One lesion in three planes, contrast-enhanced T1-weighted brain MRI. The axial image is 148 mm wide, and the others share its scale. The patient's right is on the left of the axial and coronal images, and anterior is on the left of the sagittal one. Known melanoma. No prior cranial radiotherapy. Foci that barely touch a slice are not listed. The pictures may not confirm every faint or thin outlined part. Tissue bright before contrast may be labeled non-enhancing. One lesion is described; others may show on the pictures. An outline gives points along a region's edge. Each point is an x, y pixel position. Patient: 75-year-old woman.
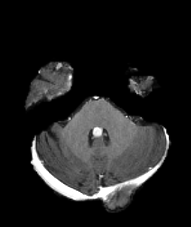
Axial: 10 × 9 mm, outline 95,126 102,127 103,129 103,134 99,138 93,136 93,129.
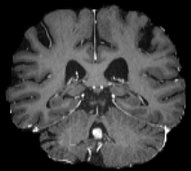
Coronal: 10 × 9 mm, outline 93,128 102,128 102,132 103,133 102,138 100,139 95,139 94,138.
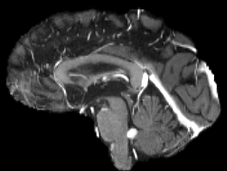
Sagittal: 10 × 8 mm, outline 130,128 136,128 138,130 138,135 134,139 129,139 126,136 127,130 129,130.
There is an enhancing metastasis near the midline. Overall size: 10 × 9 mm axially, 8 mm craniocaudally; volume 0.32 mL.